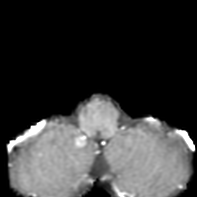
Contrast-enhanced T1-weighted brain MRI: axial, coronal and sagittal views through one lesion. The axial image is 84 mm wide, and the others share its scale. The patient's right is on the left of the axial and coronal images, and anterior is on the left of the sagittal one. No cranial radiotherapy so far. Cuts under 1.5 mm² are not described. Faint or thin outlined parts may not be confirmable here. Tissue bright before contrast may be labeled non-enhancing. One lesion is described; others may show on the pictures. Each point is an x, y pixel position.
Axial: 7 × 6 mm, (80, 142).
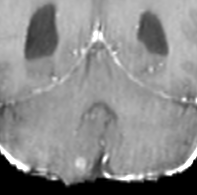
Coronal: 7 × 6 mm, (80, 163).
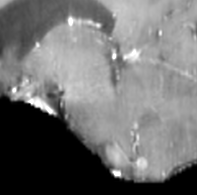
Sagittal: 7 × 6 mm, (141, 163).
Findings: There is an enhancing metastasis in the right posterior fossa. It measures 7 × 6 mm in the axial plane and 7 mm in total height, with a volume of 0.10 mL.